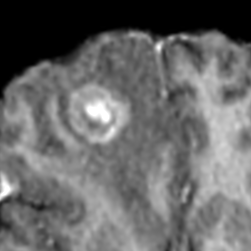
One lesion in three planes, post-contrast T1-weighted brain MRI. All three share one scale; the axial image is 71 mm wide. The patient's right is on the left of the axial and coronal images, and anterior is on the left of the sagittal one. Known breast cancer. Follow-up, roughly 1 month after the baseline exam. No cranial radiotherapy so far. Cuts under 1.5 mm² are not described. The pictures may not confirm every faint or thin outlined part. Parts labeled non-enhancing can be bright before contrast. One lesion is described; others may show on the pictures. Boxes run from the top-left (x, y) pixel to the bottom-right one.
Axial: 19 × 17 mm, box (69, 81) to (134, 146).
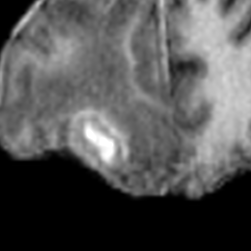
Coronal: 21 × 16 mm, box (66, 106) to (134, 171).
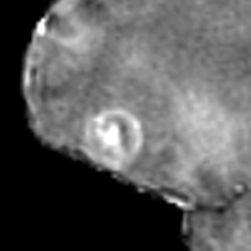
Sagittal: 20 × 18 mm, box (81, 106) to (146, 171).
There is an enhancing metastasis in the right frontal lobe. Overall size: 19 × 17 mm axially, 18 mm craniocaudally; volume 2.9 mL. About 6% of the lesion does not enhance.